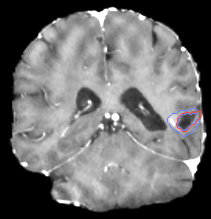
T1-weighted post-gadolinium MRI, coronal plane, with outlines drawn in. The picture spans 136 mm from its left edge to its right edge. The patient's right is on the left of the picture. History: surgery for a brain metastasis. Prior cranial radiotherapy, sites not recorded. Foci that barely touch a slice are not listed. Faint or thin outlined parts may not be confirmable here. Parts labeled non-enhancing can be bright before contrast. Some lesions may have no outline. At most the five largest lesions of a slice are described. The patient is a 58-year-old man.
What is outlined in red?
There is a surgical cavity in the left temporal lobe, 18 × 11 mm on this slice.
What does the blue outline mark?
There is enhancement along the surgical cavity in the left temporal lobe, measuring 20 mm long and up to 6 mm thick.